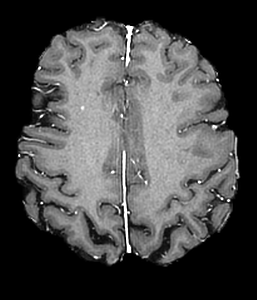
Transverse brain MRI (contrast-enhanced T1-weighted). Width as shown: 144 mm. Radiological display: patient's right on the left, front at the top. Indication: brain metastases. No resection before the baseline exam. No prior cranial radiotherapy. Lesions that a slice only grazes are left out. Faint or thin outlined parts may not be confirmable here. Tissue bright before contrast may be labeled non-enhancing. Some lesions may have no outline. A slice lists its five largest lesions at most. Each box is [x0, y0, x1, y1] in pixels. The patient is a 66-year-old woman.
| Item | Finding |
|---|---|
| Lesions on this slice | 2 |
| Lesion 1 | enhancing metastasis in the right frontal lobe, 2 mm; box [39, 130, 41, 133] |
| Lesion 2 | metastasis in the right frontal lobe, 4 mm; box [80, 105, 85, 111] |